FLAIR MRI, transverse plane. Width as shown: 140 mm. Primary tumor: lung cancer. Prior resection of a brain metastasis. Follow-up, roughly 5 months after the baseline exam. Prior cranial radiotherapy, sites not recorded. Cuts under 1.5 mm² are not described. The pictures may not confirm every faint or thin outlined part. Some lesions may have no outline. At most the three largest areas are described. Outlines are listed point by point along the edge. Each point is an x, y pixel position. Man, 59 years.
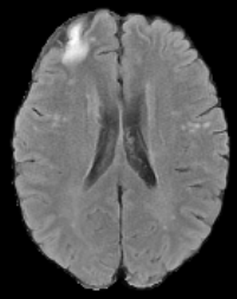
Bright signal of 33 × 20 mm borders the surgical cavity in the right frontal lobe. Extent of the bright signal: outline 77,21 83,22 83,32 87,32 92,39 86,59 72,70 58,60 45,64 45,56 50,51 61,52 64,49 68,40 67,30.